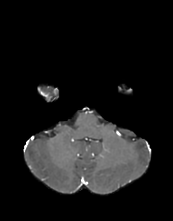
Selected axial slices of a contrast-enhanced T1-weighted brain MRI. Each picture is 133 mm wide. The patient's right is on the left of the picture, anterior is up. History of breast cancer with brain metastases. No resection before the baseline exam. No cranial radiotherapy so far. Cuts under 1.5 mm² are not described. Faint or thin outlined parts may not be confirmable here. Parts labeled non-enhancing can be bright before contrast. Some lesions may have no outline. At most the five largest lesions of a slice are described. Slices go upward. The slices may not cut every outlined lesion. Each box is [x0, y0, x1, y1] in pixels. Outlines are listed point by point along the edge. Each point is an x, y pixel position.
Slice 1: No lesion marked on this slice.
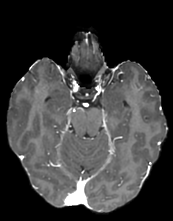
Slice 2: No metastasis is outlined at this level.
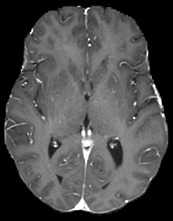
Slice 3: No metastasis is outlined at this level.
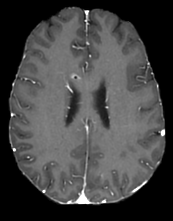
Slice 4: No metastasis is outlined at this level.
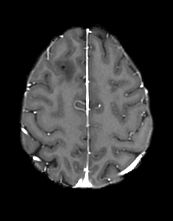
Slice 5: No metastasis recorded here.
{"metastases": "none outlined"}